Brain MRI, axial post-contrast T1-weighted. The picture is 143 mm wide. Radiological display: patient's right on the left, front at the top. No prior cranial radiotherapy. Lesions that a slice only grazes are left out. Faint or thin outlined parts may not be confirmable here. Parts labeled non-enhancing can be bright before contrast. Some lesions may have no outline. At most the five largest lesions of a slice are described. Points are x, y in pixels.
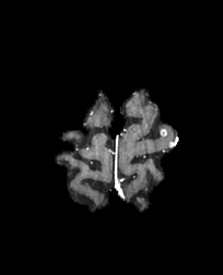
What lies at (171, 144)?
An enhancing lesion, 4 mm, lies in the left frontal region.
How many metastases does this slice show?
Two: 6 × 6 mm in the left frontal region and 4 mm in the left frontal region.